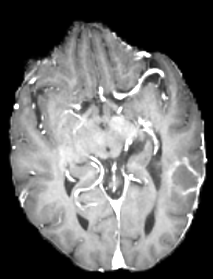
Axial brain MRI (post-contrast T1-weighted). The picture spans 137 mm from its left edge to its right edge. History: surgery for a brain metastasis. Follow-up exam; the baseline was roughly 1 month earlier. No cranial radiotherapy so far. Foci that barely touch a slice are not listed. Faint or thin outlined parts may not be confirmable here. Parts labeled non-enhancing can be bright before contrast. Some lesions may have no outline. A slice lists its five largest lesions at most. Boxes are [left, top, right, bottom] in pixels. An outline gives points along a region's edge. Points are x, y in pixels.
Findings: There is a surgical cavity in the left temporal lobe, 18 × 16 mm on this slice. Position: box [171, 164, 198, 190]. Enhancing tissue at the cavity margin, 25 mm long and up to 5 mm thick, lies in the left temporal lobe. Location in the picture: outline 182,157 189,159 192,166 200,173 201,179 198,189 186,196 169,192 167,182 169,165 176,158 180,160, except outline 179,164 185,165 190,171 196,173 197,186 188,190 184,190 180,185 178,188 175,187 171,176.
Impression: Enhancement along the surgical cavity in the left temporal lobe.